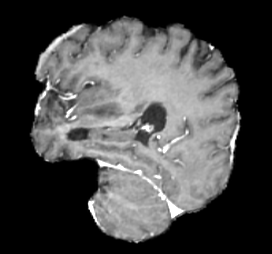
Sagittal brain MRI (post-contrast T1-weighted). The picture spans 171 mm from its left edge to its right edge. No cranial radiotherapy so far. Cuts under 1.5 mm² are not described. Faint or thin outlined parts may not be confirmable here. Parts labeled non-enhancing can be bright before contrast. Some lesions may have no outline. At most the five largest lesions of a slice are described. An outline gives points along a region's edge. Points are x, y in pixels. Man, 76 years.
- A resection cavity of 13 × 9 mm lies in the right cerebral hemisphere. Position: parts at outline 53,94 56,96 52,102 49,102 49,96 and outline 74,98 79,100 78,108 72,108 70,110 65,110 60,105 60,100 67,107 68,103 65,100 70,100 and outline 72,111 75,111 75,115 74,117 70,117 70,113.
- There is enhancing tissue at the cavity margin in the right cerebral hemisphere, measuring 6 × 4 mm. Its enhancement is faint at this level. Location in the picture: outline 61,100 68,101 69,107 67,108.